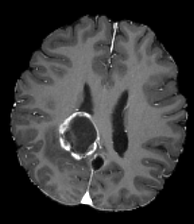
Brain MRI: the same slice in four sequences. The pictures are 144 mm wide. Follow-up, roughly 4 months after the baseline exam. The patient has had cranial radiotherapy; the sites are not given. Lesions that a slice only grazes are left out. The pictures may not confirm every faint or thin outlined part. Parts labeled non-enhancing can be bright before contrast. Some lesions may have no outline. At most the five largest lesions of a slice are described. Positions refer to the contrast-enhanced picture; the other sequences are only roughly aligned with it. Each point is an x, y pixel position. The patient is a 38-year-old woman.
T1-weighted post-gadolinium image.
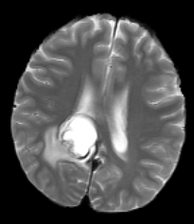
T2-weighted image.
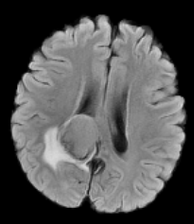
FLAIR image.
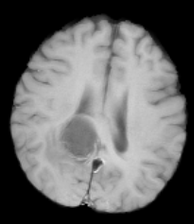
Pre-contrast T1-weighted image.
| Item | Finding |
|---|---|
| Cavity | in the right cerebral hemisphere, 31 × 26 mm, edema 44 × 29 mm; (81, 135) |
| Lesion 1 | enhancement along the surgical cavity in the right cerebral hemisphere, 37 mm long and up to 7 mm thick, touched by the same edema; (64, 126) |